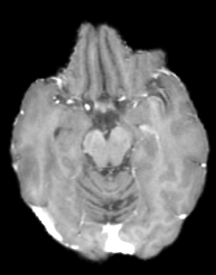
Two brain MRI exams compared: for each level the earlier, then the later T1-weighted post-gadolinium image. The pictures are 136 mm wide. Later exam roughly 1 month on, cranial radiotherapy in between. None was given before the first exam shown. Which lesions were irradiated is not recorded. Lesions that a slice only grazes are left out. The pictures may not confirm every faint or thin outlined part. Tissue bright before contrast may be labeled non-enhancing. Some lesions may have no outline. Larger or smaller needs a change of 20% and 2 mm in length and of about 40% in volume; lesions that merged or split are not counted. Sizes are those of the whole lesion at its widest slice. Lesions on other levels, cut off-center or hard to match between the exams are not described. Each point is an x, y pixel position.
Level 1, earlier: no lesion outlined.
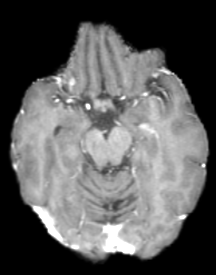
Level 1, later: the lesion in the right frontal lobe is new, measuring 6 mm, (72, 82).
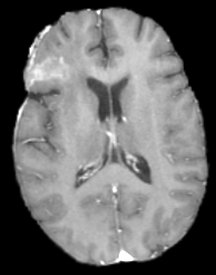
Level 2, earlier: enhancement along the surgical cavity in the right frontal lobe, 30 mm.
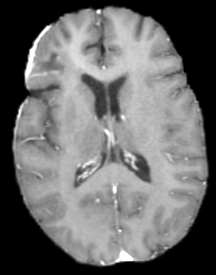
Level 2, later: the enhancing tissue at the cavity margin in the right frontal lobe has a volume of 0.40 mL, previously 2.2 mL.
Among the lesions described: one new.